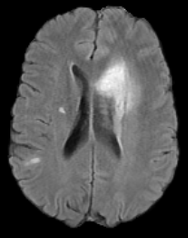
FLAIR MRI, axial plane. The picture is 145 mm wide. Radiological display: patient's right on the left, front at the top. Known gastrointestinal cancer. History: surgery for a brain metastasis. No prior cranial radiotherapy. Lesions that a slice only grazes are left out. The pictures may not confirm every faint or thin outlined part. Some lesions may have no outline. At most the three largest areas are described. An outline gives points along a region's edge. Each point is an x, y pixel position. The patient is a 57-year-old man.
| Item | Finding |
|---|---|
| Edema 1 | 56 × 32 mm; outline 116,59 125,61 131,78 137,86 136,103 132,111 123,116 120,132 115,121 113,99 100,94 95,89 95,83 |
| Edema 2 | 7 × 4 mm in the right temporoparietal region; outline 34,157 40,158 40,162 37,163 35,160 31,160 |
| Edema 3 | 4 mm; outline 26,161 30,161 30,164 29,164 27,166 27,165 25,164 |